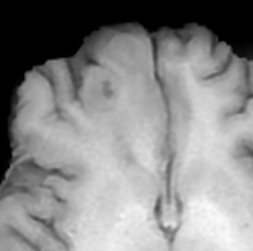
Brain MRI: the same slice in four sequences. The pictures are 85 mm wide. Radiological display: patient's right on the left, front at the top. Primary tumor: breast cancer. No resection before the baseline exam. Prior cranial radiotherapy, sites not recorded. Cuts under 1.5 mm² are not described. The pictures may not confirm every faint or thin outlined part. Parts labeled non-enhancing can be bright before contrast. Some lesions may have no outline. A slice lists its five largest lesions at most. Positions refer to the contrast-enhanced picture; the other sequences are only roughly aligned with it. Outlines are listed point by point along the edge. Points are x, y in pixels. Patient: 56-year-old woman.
Unenhanced T1-weighted image.
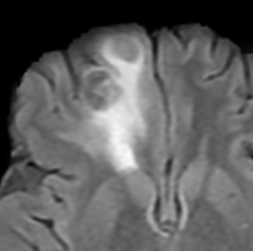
FLAIR image.
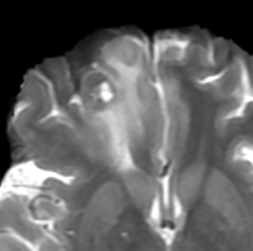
T2-weighted image.
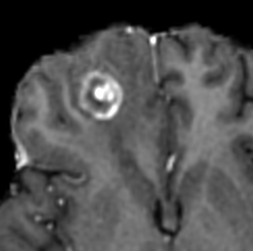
Contrast-enhanced T1-weighted image.
A metastatic lesion in the right frontal lobe measures 19 × 16 mm. A non-enhancing core lies within it. T2/FLAIR-bright signal around it, in keeping with edema, spans 45 × 25 mm. Position: outline (90, 67) (116, 77) (124, 89) (114, 121) (95, 121) (78, 108) (77, 79).